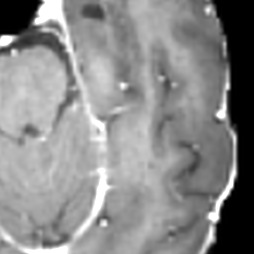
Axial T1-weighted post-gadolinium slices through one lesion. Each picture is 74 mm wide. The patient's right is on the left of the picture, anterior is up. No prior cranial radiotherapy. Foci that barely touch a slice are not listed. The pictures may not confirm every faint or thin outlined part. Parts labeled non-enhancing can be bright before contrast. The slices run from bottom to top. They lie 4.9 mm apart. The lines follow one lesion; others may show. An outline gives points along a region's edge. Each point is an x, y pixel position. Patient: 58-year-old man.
Slice 1: the lesion has no outline here.
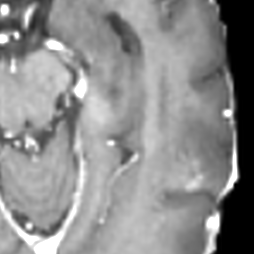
Slice 2: 13 × 11 mm in two parts, parts at outline (184, 157) (200, 158) (203, 169) (212, 177) (209, 188) (203, 188) (199, 193) (187, 193) (187, 188) (199, 185) (202, 178) (198, 176) (192, 183) (178, 184) (171, 177) (171, 170) and outline (177, 185) (181, 185) (182, 187) (181, 188) (173, 188) (173, 186) (176, 186).
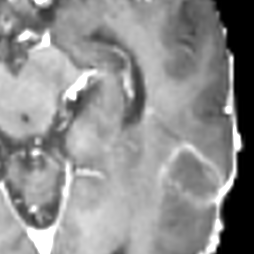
Slice 3: 23 mm long and up to 5 mm thick, outline (173, 140) (194, 140) (224, 170) (224, 192) (217, 194) (218, 179) (212, 175) (208, 165) (186, 148) (179, 154) (171, 168) (169, 181) (183, 186) (187, 193) (210, 195) (210, 209) (187, 210) (167, 196) (157, 194) (154, 183) (157, 163).
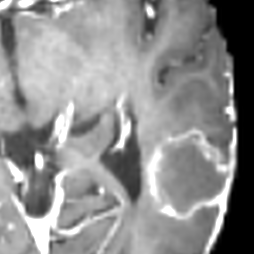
Slice 4: 28 mm long and up to 4 mm thick, outline (189, 128) (206, 131) (210, 143) (224, 153) (226, 174) (210, 162) (210, 157) (214, 157) (216, 154) (210, 148) (200, 146) (197, 133) (191, 133) (185, 140) (175, 140) (162, 150) (162, 168) (155, 168) (155, 191) (162, 196) (167, 207) (179, 212) (193, 209) (197, 202) (215, 202) (218, 197) (219, 206) (198, 212) (192, 219) (169, 219) (155, 209) (152, 198) (147, 193) (145, 158) (165, 133) (176, 133).
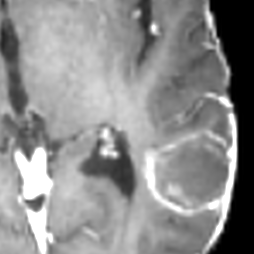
Slice 5: 29 × 28 mm in two parts, parts at outline (146, 158) (151, 162) (156, 162) (155, 184) (157, 190) (167, 200) (175, 202) (179, 207) (197, 207) (202, 202) (214, 200) (224, 190) (228, 165) (229, 187) (226, 191) (224, 206) (217, 210) (203, 212) (199, 217) (177, 217) (173, 212) (158, 207) (152, 199) (152, 195) (147, 191) (145, 181) (140, 177) (140, 165) (144, 163) and outline (202, 128) (223, 133) (229, 155) (221, 145) (207, 138) (187, 141) (183, 147) (167, 155) (148, 152) (149, 147) (161, 145) (180, 133).
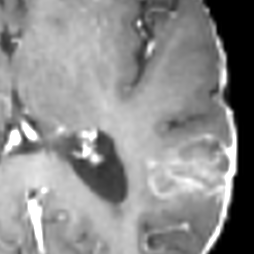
Slice 6: 27 × 22 mm, outline (207, 131) (230, 149) (218, 164) (222, 175) (229, 174) (225, 192) (204, 204) (156, 201) (146, 186) (147, 157), leaving out outline (203, 140) (217, 140) (223, 149) (212, 159) (204, 157) (201, 162) (195, 162) (210, 164) (210, 169) (189, 171) (178, 164) (179, 153) and outline (158, 179) (170, 179) (174, 184) (171, 192) (159, 193) (157, 191).
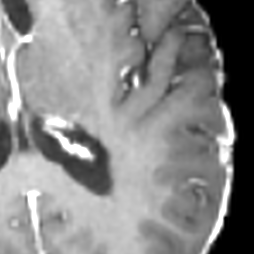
Slice 7: the lesion has no outline here.
The images show enhancement along the surgical cavity in the left temporal lobe. It extends over 29 mm in the axial plane and 24 mm in height; volume 3.9 mL.